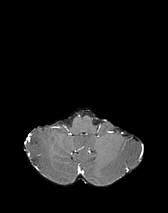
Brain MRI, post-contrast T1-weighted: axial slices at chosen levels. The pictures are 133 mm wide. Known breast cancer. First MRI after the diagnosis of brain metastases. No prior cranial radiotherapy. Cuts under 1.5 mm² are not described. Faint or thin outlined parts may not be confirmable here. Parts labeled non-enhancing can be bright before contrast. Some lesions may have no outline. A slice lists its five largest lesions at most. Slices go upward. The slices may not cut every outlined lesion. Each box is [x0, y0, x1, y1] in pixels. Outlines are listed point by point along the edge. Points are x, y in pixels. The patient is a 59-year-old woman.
Slice 1: No metastasis is outlined at this level.
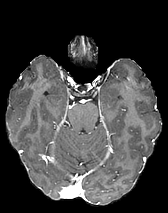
Slice 2: Metastasis on the right, 3 mm, box [70, 97, 73, 99]; metastatic lesion on the left, 6 × 3 mm, outline 95,91 97,91 98,94 96,95 95,96 95,98 93,98 93,95 95,93.
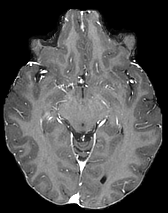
Slice 3: No lesion marked on this slice.
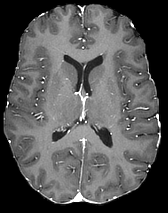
Slice 4: No metastasis recorded here.
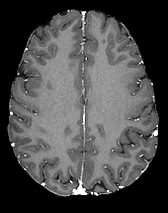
Slice 5: No lesion marked on this slice.
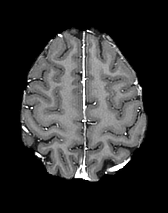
Slice 6: No metastasis recorded here.
The exam shows two outlined metastases, 0.05 mL in all. The largest by volume, 6 × 3 mm, is on the left.